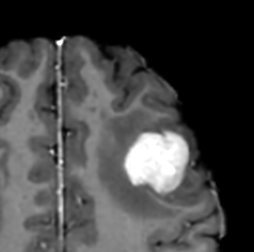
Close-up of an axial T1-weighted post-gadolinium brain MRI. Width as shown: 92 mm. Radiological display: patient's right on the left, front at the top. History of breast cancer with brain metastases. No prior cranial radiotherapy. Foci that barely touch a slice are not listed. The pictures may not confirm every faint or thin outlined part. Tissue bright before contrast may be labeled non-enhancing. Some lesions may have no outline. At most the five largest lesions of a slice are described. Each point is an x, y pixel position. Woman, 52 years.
In the left frontal lobe there is an enhancing metastasis, 26 × 24 mm. Position: (158, 160).